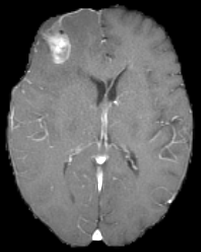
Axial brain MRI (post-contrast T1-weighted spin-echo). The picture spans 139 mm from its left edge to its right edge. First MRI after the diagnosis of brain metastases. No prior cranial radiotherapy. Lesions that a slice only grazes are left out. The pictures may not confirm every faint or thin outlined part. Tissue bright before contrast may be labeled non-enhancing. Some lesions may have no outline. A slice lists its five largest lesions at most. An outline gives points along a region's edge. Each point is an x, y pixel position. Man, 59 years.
- A resection cavity of 32 × 19 mm lies in the right frontal lobe. Position: outline (51, 21) (61, 21) (71, 39) (71, 58) (65, 65) (55, 64) (51, 49) (42, 39) (42, 34).